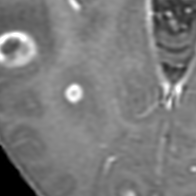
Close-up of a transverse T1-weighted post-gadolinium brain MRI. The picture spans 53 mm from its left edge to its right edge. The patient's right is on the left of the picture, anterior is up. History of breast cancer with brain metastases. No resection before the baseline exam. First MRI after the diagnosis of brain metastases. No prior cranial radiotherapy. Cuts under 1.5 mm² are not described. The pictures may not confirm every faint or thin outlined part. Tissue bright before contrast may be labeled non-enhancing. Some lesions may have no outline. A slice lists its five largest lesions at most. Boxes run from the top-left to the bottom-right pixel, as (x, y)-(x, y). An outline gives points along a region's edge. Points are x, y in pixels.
Findings: A centrally non-enhancing metastasis in the right temporoparietal region measures 12 × 12 mm in the part shown. A non-enhancing core lies within it. Position: outline (9, 30) (23, 30) (36, 40) (36, 61) (24, 70) (0, 68) (0, 33). An enhancing nodule, 6 × 6 mm, lies in the right temporo-occipital region. Position: outline (73, 83) (83, 87) (83, 100) (76, 104) (71, 104) (64, 96) (65, 88). In the right occipital lobe there is an enhancing nodule, 4 mm in the part shown. Location in the picture: box (124, 190)-(138, 195).
Impression: Multiple brain metastases.